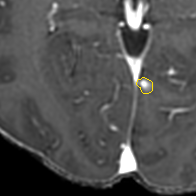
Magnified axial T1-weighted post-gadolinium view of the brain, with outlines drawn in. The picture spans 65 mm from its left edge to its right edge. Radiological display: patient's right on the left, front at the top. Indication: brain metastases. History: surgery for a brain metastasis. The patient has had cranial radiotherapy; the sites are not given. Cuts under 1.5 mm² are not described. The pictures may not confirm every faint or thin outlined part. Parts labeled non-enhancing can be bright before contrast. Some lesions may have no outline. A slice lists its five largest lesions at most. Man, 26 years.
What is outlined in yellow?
There is an enhancing nodule in the paramedian parieto-occipital region, measuring 6 × 5 mm.